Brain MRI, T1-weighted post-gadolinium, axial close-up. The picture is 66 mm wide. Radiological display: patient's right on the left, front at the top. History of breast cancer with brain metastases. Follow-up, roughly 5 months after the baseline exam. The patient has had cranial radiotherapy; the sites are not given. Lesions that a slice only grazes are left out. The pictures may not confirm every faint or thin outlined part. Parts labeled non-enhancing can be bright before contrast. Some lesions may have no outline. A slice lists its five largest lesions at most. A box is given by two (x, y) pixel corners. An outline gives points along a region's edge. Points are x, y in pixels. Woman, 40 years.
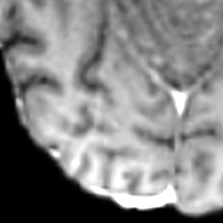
- A lesion, 4 mm, lies in the cerebellum near the midline. It barely stands out from the surrounding brain here. Location in the picture: box (152, 54)-(165, 66).
- A poorly enhancing lesion, 6 × 4 mm, lies in the cerebellum near the midline. In the picture: outline (175, 54) (181, 54) (185, 64) (189, 67) (180, 75) (173, 67).
- There is a faint lesion in the posterior fossa, near the midline, measuring 9 × 2 mm in two parts in the part shown. Position: parts at box (177, 0)-(182, 4) and box (196, 0)-(208, 4).
- In the left cerebellar hemisphere there is a poorly enhancing lesion, 8 × 3 mm. Location in the picture: outline (214, 23) (219, 23) (220, 24) (220, 29) (218, 30) (205, 44) (199, 44) (198, 43) (199, 37) (201, 35) (204, 34) (207, 30) (210, 30) (212, 28) (212, 26).
- There is a poorly enhancing lesion in the cerebellum near the midline, measuring 3 mm. Position: box (205, 11)-(213, 19).